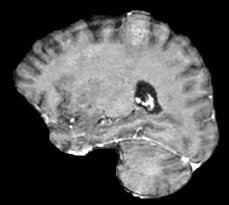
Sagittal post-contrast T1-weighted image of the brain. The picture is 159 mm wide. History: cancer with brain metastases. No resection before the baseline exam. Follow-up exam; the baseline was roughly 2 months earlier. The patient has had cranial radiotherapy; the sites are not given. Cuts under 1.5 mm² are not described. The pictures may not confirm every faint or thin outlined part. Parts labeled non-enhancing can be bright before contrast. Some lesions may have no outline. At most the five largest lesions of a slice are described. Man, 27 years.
A metastatic lesion, 21 × 13 mm, lies in the left frontoparietal region. It has a part labeled non-enhancing.